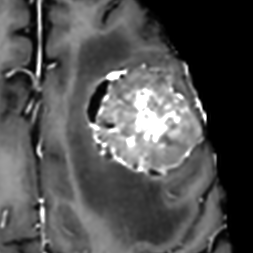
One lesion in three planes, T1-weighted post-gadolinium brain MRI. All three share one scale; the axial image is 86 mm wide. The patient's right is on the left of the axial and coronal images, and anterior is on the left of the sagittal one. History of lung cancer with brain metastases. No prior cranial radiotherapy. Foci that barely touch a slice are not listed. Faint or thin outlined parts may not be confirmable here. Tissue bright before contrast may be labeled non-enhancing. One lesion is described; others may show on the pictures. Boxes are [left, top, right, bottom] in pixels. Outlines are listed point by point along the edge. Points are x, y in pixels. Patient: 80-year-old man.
Axial: 43 × 41 mm in three parts, parts at box [84, 65, 202, 182] and box [184, 64, 189, 77] and outline 192,91 198,96 200,100 200,103 206,114 207,117 206,123 200,115 200,112 194,105 194,98 192,95.
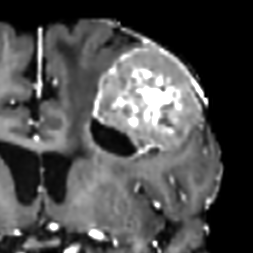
Coronal: 51 × 44 mm in two parts, parts at box [85, 28, 209, 164] and box [99, 20, 111, 24].
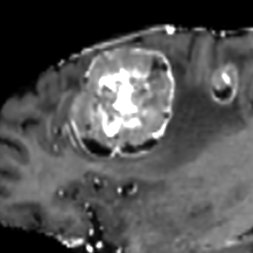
Sagittal: 52 × 40 mm in three parts, parts at box [67, 48, 176, 159] and outline 140,30 144,30 145,33 137,36 133,41 121,41 113,45 108,45 105,49 94,49 92,51 89,51 87,55 82,55 81,52 83,49 92,49 94,45 102,42 119,40 122,36 138,34 and box [148, 24, 165, 30].
{"lesion": "enhancing lesion in the left frontal lobe", "size": "43 × 41 mm axial, 51 mm high, 30 mL", "non-enhancing core": "11%"}